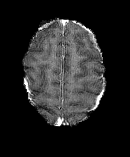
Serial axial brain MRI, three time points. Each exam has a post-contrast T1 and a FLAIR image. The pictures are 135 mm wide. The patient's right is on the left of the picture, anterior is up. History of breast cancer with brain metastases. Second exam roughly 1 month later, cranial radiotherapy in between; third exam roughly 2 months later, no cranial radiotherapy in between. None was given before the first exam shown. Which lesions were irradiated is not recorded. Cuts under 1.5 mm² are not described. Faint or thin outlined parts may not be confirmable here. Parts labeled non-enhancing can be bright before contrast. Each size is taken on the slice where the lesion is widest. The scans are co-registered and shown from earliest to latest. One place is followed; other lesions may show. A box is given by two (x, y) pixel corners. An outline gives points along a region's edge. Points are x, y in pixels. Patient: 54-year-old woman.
First exam: 110 mm across, 13 mL in three parts, parts at outline (104, 87) (104, 92) (102, 95) (102, 97) (100, 98) (100, 100) (99, 101) (99, 104) (97, 106) (96, 109) (95, 109) (94, 111) (91, 111) (90, 109) (92, 109) (96, 105) (96, 100) (97, 99) (97, 97) (100, 93) (100, 92) (102, 91) (102, 88) and box (103, 78)-(104, 80) and (91, 34).
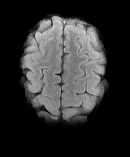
First exam, FLAIR image.
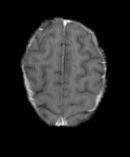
Second exam: 147 mm across, 28 mL, (93, 36).
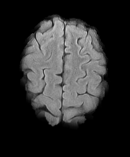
Second exam, FLAIR image.
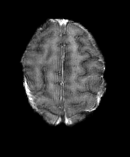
Third exam: 54 mm across, 2.4 mL in two parts, faint, outline (74, 22) (78, 22) (79, 24) (81, 24) (92, 34) (94, 39) (96, 41) (96, 43) (98, 45) (97, 47) (98, 48) (99, 47) (102, 54) (100, 56) (96, 48) (94, 47) (92, 44) (92, 42) (88, 38) (87, 31) (82, 28) (80, 28) (79, 26) (74, 24).
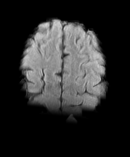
Third exam, FLAIR image.
{"lesion": "plaque-like enhancing deposit over the left cerebral hemisphere", "second exam": "has a volume of 28 mL, previously 13 mL", "third exam": "has a volume of 2.4 mL, previously 28 mL", "edema": "decreased, 6.7 to 0 mL"}